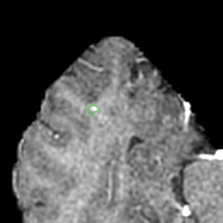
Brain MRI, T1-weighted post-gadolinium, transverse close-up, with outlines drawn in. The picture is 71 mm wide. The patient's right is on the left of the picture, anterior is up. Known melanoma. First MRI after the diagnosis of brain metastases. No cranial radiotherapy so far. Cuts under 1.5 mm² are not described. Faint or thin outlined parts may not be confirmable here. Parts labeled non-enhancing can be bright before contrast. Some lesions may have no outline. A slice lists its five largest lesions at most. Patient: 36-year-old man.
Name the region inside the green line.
There is a metastatic lesion in the right temporal lobe, measuring 3 mm.